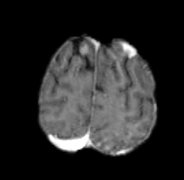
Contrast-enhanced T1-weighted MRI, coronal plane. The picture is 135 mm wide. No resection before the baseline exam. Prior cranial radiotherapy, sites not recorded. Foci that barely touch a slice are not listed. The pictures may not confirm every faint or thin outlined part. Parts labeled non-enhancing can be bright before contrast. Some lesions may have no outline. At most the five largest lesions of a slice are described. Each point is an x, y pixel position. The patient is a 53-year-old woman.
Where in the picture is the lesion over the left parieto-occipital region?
(126, 48).
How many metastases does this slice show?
Two: 9 × 6 mm in the right parieto-occipital region and 16 × 9 mm over the left parieto-occipital region.
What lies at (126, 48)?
There is a thin, surface-based enhancing metastasis over the left parieto-occipital region, measuring 16 × 9 mm.